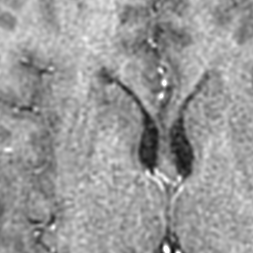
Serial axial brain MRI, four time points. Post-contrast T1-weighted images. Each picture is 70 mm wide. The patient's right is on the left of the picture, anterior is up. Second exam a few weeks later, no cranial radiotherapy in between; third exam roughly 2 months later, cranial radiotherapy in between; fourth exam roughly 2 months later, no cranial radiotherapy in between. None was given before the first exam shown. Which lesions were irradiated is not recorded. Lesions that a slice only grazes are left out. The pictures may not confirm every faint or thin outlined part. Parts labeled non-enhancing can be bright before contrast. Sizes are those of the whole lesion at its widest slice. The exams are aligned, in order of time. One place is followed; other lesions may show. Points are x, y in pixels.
First exam: no lesion outlined at this place.
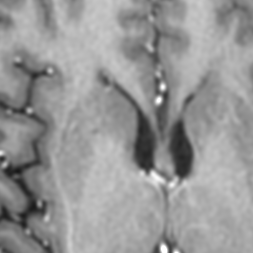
Second exam: no lesion outlined at this place.
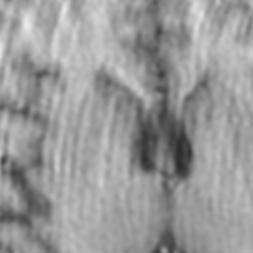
Third exam: no lesion outlined at this place.
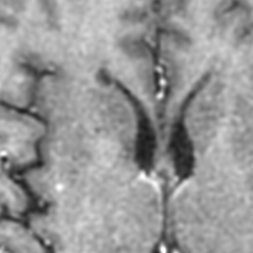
Fourth exam: 3 mm, 0.01 mL, (58, 187).
A lesion in the right subinsular region is followed. On the second exam, it has no outline yet. On the third exam, it has no outline yet. On the fourth exam, it is new, measuring 3 mm.